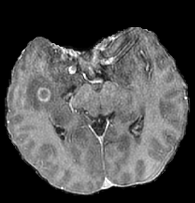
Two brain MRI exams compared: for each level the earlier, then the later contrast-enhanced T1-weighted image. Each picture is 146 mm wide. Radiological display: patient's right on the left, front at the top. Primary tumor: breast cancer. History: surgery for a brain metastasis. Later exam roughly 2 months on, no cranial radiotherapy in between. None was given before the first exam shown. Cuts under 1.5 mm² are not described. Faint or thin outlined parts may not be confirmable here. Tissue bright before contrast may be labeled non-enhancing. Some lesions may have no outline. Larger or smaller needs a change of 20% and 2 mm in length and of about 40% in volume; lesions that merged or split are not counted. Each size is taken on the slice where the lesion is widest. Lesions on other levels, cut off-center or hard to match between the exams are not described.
Level 1, earlier: lesion in the right cerebral hemisphere, 12 mm.
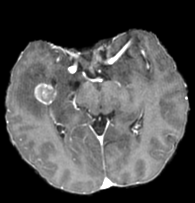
Level 1, later: the lesion in the right cerebral hemisphere is larger: 19 mm, previously 12 mm (volume 0.66 to 2.5 mL).
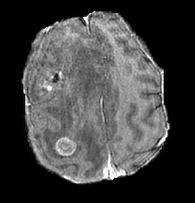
Level 2, earlier: lesion in the right frontoparietal region, 18 mm.
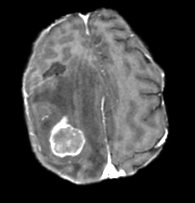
Level 2, later: the lesion in the right frontoparietal region has grown from 18 to 34 mm (volume 2.3 to 14 mL).
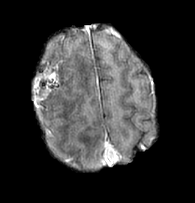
Level 3, earlier: enhancement along the surgical cavity in the right frontal lobe, 13 mm.
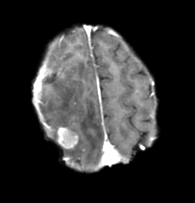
Level 3, later: the enhancing tissue at the cavity margin in the right frontal lobe has a volume of 0.18 mL, previously 0.19 mL.
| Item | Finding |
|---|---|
| Changes | two larger |